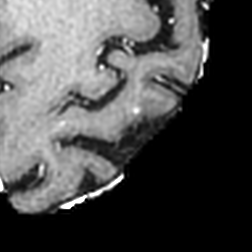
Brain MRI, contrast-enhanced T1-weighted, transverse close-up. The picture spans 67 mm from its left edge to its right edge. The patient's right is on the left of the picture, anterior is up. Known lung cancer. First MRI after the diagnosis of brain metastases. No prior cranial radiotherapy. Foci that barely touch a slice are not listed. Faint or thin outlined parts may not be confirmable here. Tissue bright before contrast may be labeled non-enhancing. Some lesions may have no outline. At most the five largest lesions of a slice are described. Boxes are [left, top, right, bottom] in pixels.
{"lesion 1": "enhancing lesion in the left parietal lobe, 3 mm; box [133, 105, 142, 116]"}